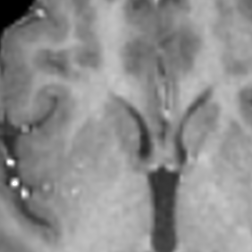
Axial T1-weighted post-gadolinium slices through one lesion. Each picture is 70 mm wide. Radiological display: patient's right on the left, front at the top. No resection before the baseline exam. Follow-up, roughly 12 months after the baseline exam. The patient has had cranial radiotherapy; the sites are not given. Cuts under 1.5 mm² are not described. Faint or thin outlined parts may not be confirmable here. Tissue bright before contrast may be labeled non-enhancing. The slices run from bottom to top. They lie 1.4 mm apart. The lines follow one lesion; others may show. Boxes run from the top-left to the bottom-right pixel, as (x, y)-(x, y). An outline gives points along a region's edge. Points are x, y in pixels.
Slice 1: the lesion has no outline here.
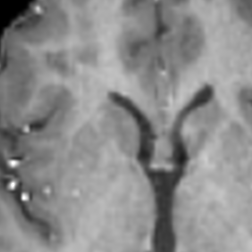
Slice 2: 4 mm, faint, box (182, 125)-(193, 135).
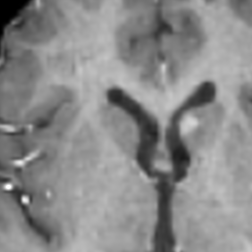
Slice 3: 7 × 5 mm, with a part labeled non-enhancing, outline (183, 115) (192, 115) (200, 120) (199, 126) (189, 135) (180, 134).
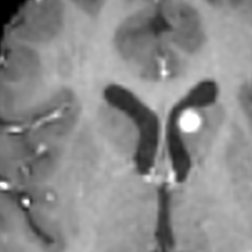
Slice 4: 8 × 6 mm, with a part labeled non-enhancing, outline (188, 110) (197, 110) (205, 118) (205, 124) (194, 133) (188, 132) (186, 128) (181, 131) (180, 118).
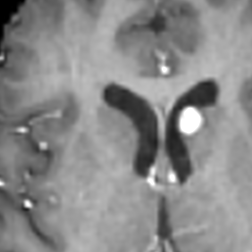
Slice 5: 10 × 8 mm, with a part labeled non-enhancing, outline (189, 102) (196, 102) (205, 111) (205, 124) (200, 132) (184, 135) (180, 131) (180, 111).
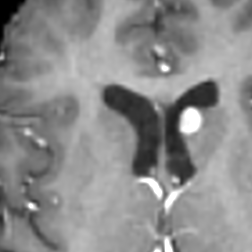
Slice 6: 10 × 7 mm, with a part labeled non-enhancing, outline (191, 102) (205, 111) (205, 126) (192, 135) (184, 135) (180, 131) (180, 118).
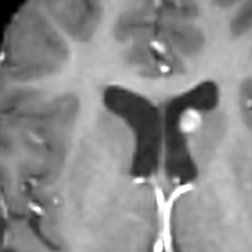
Slice 7: 9 × 7 mm, with a part labeled non-enhancing, outline (191, 101) (206, 111) (206, 124) (190, 136) (183, 132) (179, 121) (188, 116).
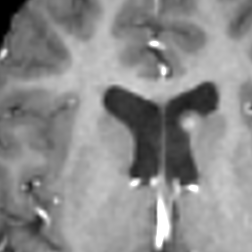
Slice 8: 5 × 4 mm, with a part labeled non-enhancing, outline (190, 115) (197, 115) (200, 118) (199, 126) (194, 128) (183, 127) (183, 118).
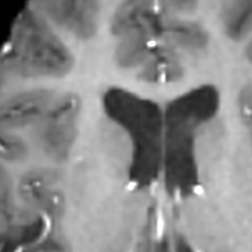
Slice 9: the lesion has no outline here.
{"lesion": "lesion in the left cerebral hemisphere", "size": "10 × 8 mm axial, 10 mm high, 0.30 mL", "part labeled non-enhancing": "90%"}